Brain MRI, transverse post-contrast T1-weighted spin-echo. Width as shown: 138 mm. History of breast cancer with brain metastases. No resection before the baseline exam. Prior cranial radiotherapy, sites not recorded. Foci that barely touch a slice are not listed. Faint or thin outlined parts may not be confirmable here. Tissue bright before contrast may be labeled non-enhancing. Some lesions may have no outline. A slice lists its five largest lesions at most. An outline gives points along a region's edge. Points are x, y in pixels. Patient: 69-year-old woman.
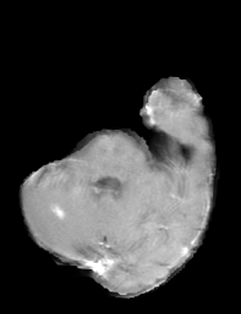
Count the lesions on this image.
One: 10 × 5 mm in the right cerebellar hemisphere.
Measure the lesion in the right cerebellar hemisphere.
About 10 × 5 mm.
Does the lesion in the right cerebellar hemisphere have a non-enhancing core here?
No non-enhancing core is outlined in it.